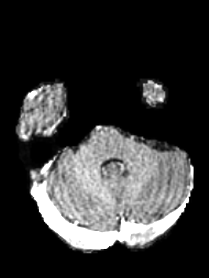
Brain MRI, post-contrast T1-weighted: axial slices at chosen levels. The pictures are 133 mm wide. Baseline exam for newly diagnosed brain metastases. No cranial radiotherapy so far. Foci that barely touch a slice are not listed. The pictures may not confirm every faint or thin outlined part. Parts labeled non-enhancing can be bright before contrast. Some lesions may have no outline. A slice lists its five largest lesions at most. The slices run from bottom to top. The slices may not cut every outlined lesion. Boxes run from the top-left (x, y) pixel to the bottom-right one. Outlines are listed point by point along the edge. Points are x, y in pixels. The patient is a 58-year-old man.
Slice 1: No metastasis recorded here.
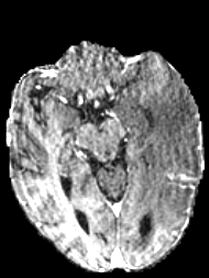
Slice 2: Enhancing tissue at the cavity margin in the left temporal lobe, 16 × 11 mm in four parts, largest parts at box (167, 173) to (169, 175) and (173, 178) and box (187, 169) to (192, 173); enhancing tissue at the cavity margin in the left temporal lobe, 6 × 2 mm, box (183, 186) to (193, 189); surgical cavity in the left temporal lobe, 20 × 14 mm; box (167, 167) to (198, 190).
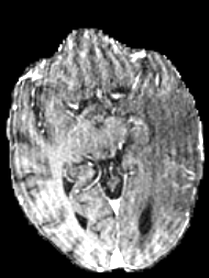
Slice 3: Enhancing tissue at the cavity margin in the left temporal lobe, 26 × 18 mm in two parts, parts at outline 172,149 176,150 175,160 180,164 184,164 185,167 192,169 191,172 188,172 185,169 178,167 175,162 173,162 165,167 164,164 165,154 168,156 170,156 and outline 166,171 167,172 167,177 168,178 168,180 170,182 176,184 179,187 181,187 181,189 175,189 174,187 165,181 165,179 164,178 164,172; enhancing tissue at the cavity margin in the left temporal lobe, 2 mm, box (192, 176) to (194, 178); surgical cavity in the left temporal lobe, 24 × 14 mm; box (165, 162) to (198, 189).
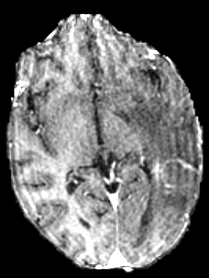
Slice 4: Enhancement along the surgical cavity in the left temporal lobe, 27 × 20 mm in six parts, largest parts at box (154, 161) to (166, 168) and box (154, 175) to (161, 181) and box (173, 186) to (186, 189); surgical cavity in the left temporal lobe, 35 × 22 mm; box (149, 158) to (201, 189).
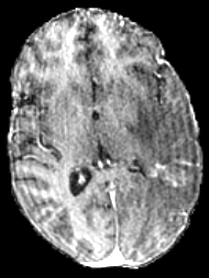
Slice 5: Enhancement along the surgical cavity in the left temporal lobe, 29 × 13 mm in three parts, parts at box (147, 162) to (168, 181) and box (172, 158) to (178, 164) and box (184, 158) to (186, 161); surgical cavity in the left temporal lobe, 31 × 19 mm; box (156, 158) to (202, 187).
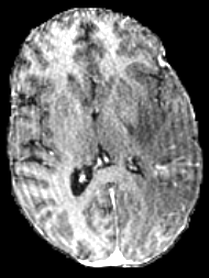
Slice 6: Enhancement along the surgical cavity in the left temporal lobe, 14 × 10 mm in two parts, parts at box (151, 164) to (164, 178) and box (165, 172) to (173, 177); enhancement along the surgical cavity in the left temporal lobe, 9 × 3 mm, outline 181,156 186,156 186,158 184,158 183,159 180,158 177,158 173,162 173,158 175,158 176,157 180,157; enhancing tissue at the cavity margin in the left temporoparietal region, 3 mm, box (173, 181) to (177, 184); surgical cavity in the left temporal lobe, 30 × 15 mm; box (156, 158) to (202, 181).
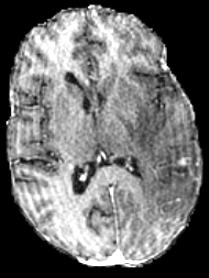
Slice 7: Enhancement along the surgical cavity in the left temporal lobe, 21 × 5 mm in two parts, parts at box (154, 167) to (161, 175) and box (179, 165) to (186, 167); enhancement along the surgical cavity in the left temporal lobe, 3 mm, box (188, 157) to (192, 160); enhancing tissue at the cavity margin in the left temporal lobe, 7 × 4 mm in two parts, parts at box (190, 172) to (193, 175) and box (192, 178) to (197, 181); surgical cavity in the left temporal lobe, 18 × 8 mm; outline 183,157 190,158 196,165 202,168 202,176 200,179 194,177 193,173 187,168 186,165 178,164 179,159.
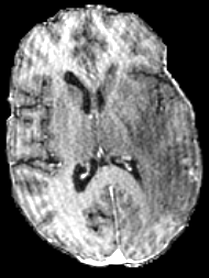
Slice 8: Metastasis in the left temporal lobe, 2 mm, box (183, 170) to (185, 172); enhancing tissue at the cavity margin in the left temporal lobe, 10 × 5 mm, box (189, 168) to (198, 181); surgical cavity in the left temporal lobe, 16 × 6 mm; outline 183,158 186,158 188,161 193,160 196,165 202,168 202,176 200,178 194,174 193,169 188,164 182,163.
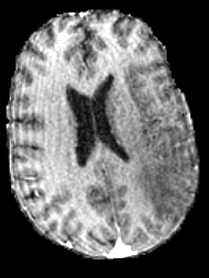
Slice 9: No metastasis is outlined at this level.
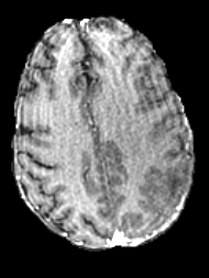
Slice 10: No metastasis is outlined at this level.
- One metastasis of 2 mm (0.002 mL) lies in the left temporal lobe.
- Surgical cavity in the left temporal lobe, 35 × 22 mm, with 1.5 mL of enhancing tissue at its margin.